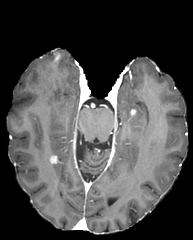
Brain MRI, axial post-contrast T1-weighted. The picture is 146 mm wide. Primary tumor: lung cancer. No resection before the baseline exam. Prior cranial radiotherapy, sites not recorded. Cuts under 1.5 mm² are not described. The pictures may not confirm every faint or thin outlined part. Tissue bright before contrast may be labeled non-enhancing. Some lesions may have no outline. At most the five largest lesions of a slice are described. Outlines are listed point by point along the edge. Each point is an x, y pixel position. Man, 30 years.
Three lesions are outlined on this slice. In the right temporo-occipital region there is an enhancing nodule, 7 × 7 mm. Location in the picture: outline (51, 156) (57, 156) (58, 157) (58, 163) (57, 164) (51, 164) (49, 159). There is a metastatic lesion in the right frontotemporal region, measuring 8 × 6 mm. Position: outline (55, 52) (59, 52) (61, 54) (61, 58) (57, 62) (54, 62) (55, 58) (54, 53). An enhancing metastasis, 6 × 5 mm, lies in the left cerebral hemisphere. Position: outline (132, 108) (138, 110) (134, 118) (129, 115).